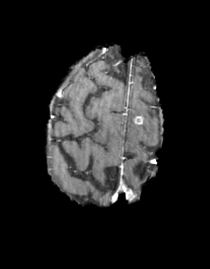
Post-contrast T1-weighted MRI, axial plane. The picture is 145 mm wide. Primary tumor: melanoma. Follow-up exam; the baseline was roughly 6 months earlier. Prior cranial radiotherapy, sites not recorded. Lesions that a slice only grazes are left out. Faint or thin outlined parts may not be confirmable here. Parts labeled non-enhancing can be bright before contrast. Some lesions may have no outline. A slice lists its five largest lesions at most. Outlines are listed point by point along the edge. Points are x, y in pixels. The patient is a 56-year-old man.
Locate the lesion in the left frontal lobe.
Outline 137,115 144,118 144,123 140,126 135,125 133,121 133,116.
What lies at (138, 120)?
In the left frontal lobe there is an enhancing lesion, 9 × 8 mm. It is ring-enhancing.
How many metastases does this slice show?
One: 9 × 8 mm in the left frontal lobe.